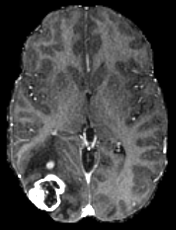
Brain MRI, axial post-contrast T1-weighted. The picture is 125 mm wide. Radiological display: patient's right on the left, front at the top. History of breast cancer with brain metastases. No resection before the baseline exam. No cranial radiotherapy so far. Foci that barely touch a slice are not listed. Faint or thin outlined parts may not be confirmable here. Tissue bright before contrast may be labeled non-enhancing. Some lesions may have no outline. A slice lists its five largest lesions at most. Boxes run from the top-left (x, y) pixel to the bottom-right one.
Three lesions are outlined on this slice. There is an enhancing mass in the right cerebral hemisphere, measuring 28 × 26 mm. A rim of enhancement surrounds a non-enhancing core. Location in the picture: box (28, 174) to (66, 211). There is an enhancing lesion in the right temporo-occipital region, measuring 9 × 7 mm. In the picture: box (45, 159) to (54, 171). A metastasis, 3 mm, lies in the left occipital lobe. Position: box (132, 201) to (136, 205).